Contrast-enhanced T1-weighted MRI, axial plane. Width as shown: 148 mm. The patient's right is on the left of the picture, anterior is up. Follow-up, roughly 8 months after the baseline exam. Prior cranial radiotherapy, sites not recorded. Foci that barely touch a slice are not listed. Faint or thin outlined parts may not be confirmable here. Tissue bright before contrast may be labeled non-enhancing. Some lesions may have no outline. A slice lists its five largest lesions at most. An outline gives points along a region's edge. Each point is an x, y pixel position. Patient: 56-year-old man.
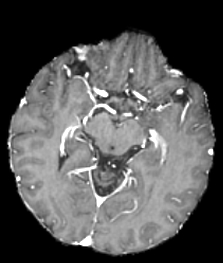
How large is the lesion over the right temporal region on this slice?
About 23 mm long and up to 3 mm thick.
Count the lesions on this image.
One: 23 mm long and up to 3 mm thick over the right temporal region.